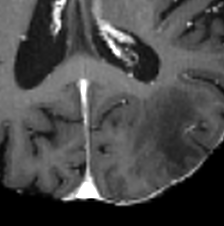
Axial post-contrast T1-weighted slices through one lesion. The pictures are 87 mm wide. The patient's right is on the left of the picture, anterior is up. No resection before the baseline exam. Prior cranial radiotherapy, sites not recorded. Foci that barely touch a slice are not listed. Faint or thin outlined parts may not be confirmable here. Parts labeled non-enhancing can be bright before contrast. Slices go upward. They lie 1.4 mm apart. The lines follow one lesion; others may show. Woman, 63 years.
Slice 1: the lesion has no outline here.
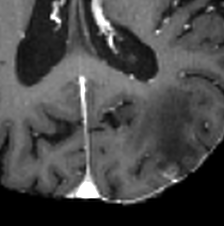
Slice 2: 8 × 7 mm.
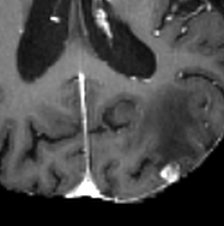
Slice 3: 9 × 8 mm.
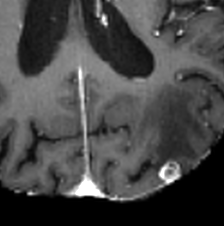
Slice 4: 11 × 9 mm, with a non-enhancing core.
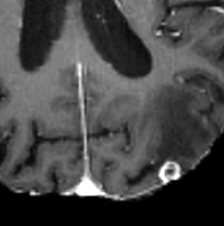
Slice 5: 10 × 10 mm, with a non-enhancing core.
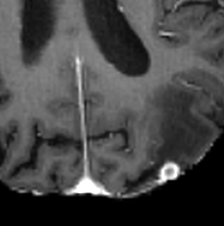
Slice 6: 10 × 9 mm.
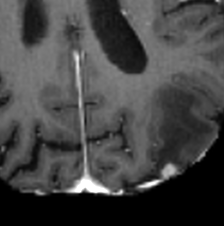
Slice 7: 6 × 6 mm.
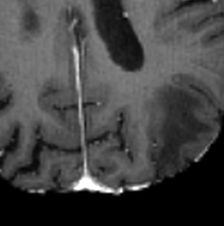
Slice 8: the lesion has no outline here.
{"lesion": "enhancing lesion in the left parieto-occipital region", "size": "11 × 9 mm axial, 8 mm high, 0.40 mL", "non-enhancing core": "10%"}